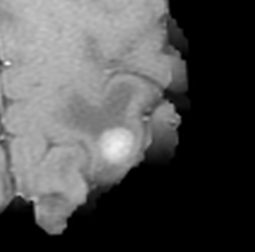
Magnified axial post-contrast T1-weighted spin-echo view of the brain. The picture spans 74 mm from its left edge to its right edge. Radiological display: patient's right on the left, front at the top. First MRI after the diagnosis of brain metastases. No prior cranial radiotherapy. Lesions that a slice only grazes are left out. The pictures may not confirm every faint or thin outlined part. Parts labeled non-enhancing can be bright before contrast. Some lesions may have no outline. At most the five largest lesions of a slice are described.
- In the left frontoparietal region there is an enhancing metastasis, 13 × 12 mm.